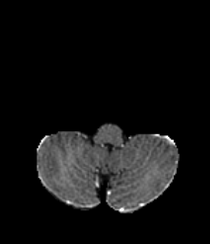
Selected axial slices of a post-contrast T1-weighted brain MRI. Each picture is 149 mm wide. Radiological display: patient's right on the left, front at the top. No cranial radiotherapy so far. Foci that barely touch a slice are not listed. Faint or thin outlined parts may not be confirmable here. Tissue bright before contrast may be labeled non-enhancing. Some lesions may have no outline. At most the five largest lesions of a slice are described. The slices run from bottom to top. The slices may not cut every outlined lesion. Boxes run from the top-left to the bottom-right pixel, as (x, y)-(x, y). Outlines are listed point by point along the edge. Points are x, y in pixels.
Slice 1: No metastasis is outlined at this level.
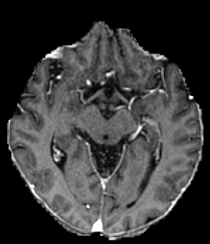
Slice 2: No lesion marked on this slice.
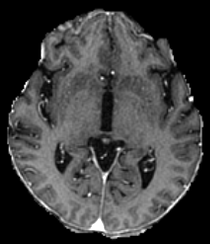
Slice 3: Thin, surface-based enhancing metastasis over the right frontal region, 11 × 6 mm, outline (69, 20) (72, 20) (71, 26) (67, 26) (65, 30) (59, 28) (59, 24) (68, 22); plaque-like enhancing deposit over the right frontal region, 21 mm from end to end in two parts, parts at outline (93, 10) (96, 10) (96, 13) (92, 15) (91, 19) (86, 19) (84, 17) (84, 14) (87, 14) and outline (101, 10) (105, 10) (105, 13) (102, 13); plaque-like enhancing deposit over the left frontal region, 8 × 3 mm, outline (142, 33) (146, 33) (152, 36) (152, 38) (149, 39) (147, 37) (143, 36).
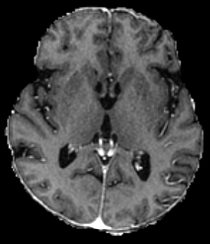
Slice 4: Thin, surface-based enhancing metastasis over the right frontoparietal region, 11 mm long and up to 3 mm thick, outline (45, 205) (51, 209) (58, 211) (58, 214) (53, 214) (50, 211) (46, 210); thin, surface-based enhancing metastasis over the right frontal region, 4 mm, box (66, 13)-(71, 14); plaque-like enhancing deposit over the right frontal region, 22 mm from end to end in two parts, parts at outline (79, 7) (86, 7) (86, 9) (84, 12) (75, 12) (75, 10) (78, 9) and outline (91, 7) (103, 7) (104, 9) (106, 8) (105, 10) (99, 9) (97, 10) (96, 12) (93, 12); plaque-like enhancing deposit over the left frontal region, 31 mm from end to end in two parts, parts at outline (118, 7) (125, 7) (127, 10) (122, 10) (118, 9) and outline (132, 12) (136, 12) (137, 13) (141, 13) (144, 16) (146, 16) (149, 19) (150, 19) (152, 22) (152, 21) (152, 20) (155, 20) (158, 24) (157, 25) (157, 26) (155, 26) (155, 25) (154, 24) (154, 25) (154, 26) (150, 26) (150, 25) (149, 24) (148, 24) (148, 23) (146, 20) (144, 20) (143, 19) (141, 19) (141, 17) (140, 16) (134, 16) (134, 15) (133, 14) (132, 14).
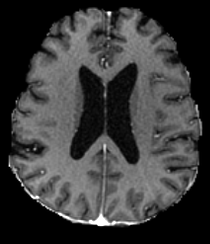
Slice 5: Plaque-like enhancing deposit over the right parieto-occipital region, 16 mm long and up to 3 mm thick, outline (22, 182) (23, 183) (25, 185) (26, 185) (26, 187) (30, 191) (31, 191) (32, 193) (36, 197) (35, 200) (31, 197) (30, 197) (30, 196) (28, 194) (27, 194) (27, 193) (25, 191) (24, 191) (24, 188) (22, 187); sheet-like enhancing lesion over the right frontoparietal region, 33 mm from end to end in three parts, parts at outline (44, 204) (44, 206) (42, 206) and outline (48, 207) (48, 209) (46, 209) and outline (54, 210) (61, 210) (63, 216) (78, 216) (80, 221) (85, 221) (85, 223) (73, 223) (72, 221) (65, 219) (64, 217) (59, 216); sheet-like enhancing lesion over the left parieto-occipital region, 14 mm long and up to 4 mm thick, outline (116, 221) (132, 221) (134, 224) (130, 226) (115, 226) (114, 225).
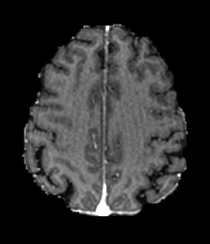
Slice 6: Plaque-like enhancing deposit over the right frontoparietal region, 16 mm long and up to 3 mm thick, outline (74, 210) (81, 210) (82, 211) (92, 211) (92, 212) (94, 211) (96, 213) (96, 216) (93, 216) (91, 214) (84, 214) (83, 213) (79, 213) (78, 211); sheet-like enhancing lesion over the left parieto-occipital region, 14 mm long and up to 3 mm thick, outline (119, 211) (128, 211) (130, 213) (131, 211) (138, 211) (138, 213) (136, 214) (119, 214) (118, 213).
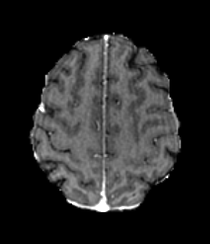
Slice 7: Sheet-like enhancing lesion over the right frontal region, 14 mm from end to end in two parts, parts at outline (45, 88) (45, 92) (43, 93) (42, 90) and outline (49, 74) (49, 85) (46, 86) (45, 76); thin, surface-based enhancing metastasis over the right frontoparietal region, 23 mm long and up to 3 mm thick, outline (67, 197) (72, 200) (75, 200) (77, 203) (84, 204) (85, 206) (86, 204) (89, 206) (92, 206) (92, 207) (93, 206) (96, 207) (96, 210) (93, 209) (86, 209) (84, 207) (75, 206) (73, 204) (69, 203) (69, 202) (66, 200); thin, surface-based enhancing metastasis over the left parieto-occipital region, 16 mm long and up to 3 mm thick, outline (137, 203) (138, 207) (134, 207) (132, 209) (123, 209) (122, 210) (116, 209) (116, 207) (120, 207) (121, 206) (125, 206) (126, 207) (133, 206); faint lesion at the surface of the left frontal lobe, 6 × 3 mm, outline (164, 75) (167, 75) (167, 77) (170, 79) (170, 81) (167, 81) (167, 80) (164, 78); thin, surface-based enhancing metastasis over the left frontoparietal region, 26 mm long and up to 4 mm thick, outline (170, 102) (173, 102) (174, 112) (177, 115) (177, 118) (180, 122) (180, 127) (178, 129) (178, 134) (180, 138) (177, 138) (177, 133) (175, 131) (175, 124) (170, 115).
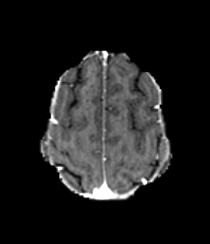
Slice 8: Sheet-like enhancing lesion over the right frontoparietal region, 61 mm from end to end in two parts, parts at outline (49, 127) (52, 128) (52, 139) (53, 140) (52, 152) (53, 158) (56, 162) (56, 166) (49, 164) (48, 158) (46, 157) (46, 149) (48, 148) (42, 147) (41, 145) (41, 142) (46, 139) (46, 131) and outline (59, 174) (62, 174) (69, 182) (75, 187) (77, 187) (80, 190) (85, 191) (87, 193) (94, 194) (96, 199) (93, 200) (91, 198) (86, 198) (84, 197) (83, 195) (79, 195) (76, 194) (74, 191) (71, 191) (62, 182) (62, 179) (59, 177); sheet-like enhancing lesion over the right frontal region, 33 × 7 mm, outline (63, 73) (66, 73) (66, 78) (65, 81) (63, 82) (63, 85) (61, 88) (59, 89) (59, 92) (58, 93) (59, 95) (59, 103) (58, 105) (56, 105) (55, 108) (53, 109) (55, 111) (55, 115) (51, 117) (51, 105) (52, 104) (53, 92) (55, 91) (55, 86) (58, 84) (59, 78) (61, 77); plaque-like enhancing deposit over the left parieto-occipital region, 12 mm long and up to 4 mm thick, outline (132, 188) (135, 188) (134, 194) (131, 195) (130, 197) (122, 199) (119, 195) (126, 193) (131, 190); plaque-like enhancing deposit over the left frontoparietal region, 77 mm from end to end in three parts, parts at outline (147, 73) (150, 73) (152, 77) (155, 79) (155, 83) (160, 86) (161, 89) (161, 105) (160, 106) (158, 106) (158, 100) (157, 99) (157, 90) (154, 88) (153, 85) (150, 84) (150, 83) (145, 79) (145, 75) (146, 75) and outline (165, 133) (165, 136) (168, 138) (168, 141) (170, 142) (170, 158) (168, 159) (168, 163) (165, 166) (164, 173) (160, 177) (156, 178) (152, 181) (151, 175) (160, 166) (161, 158) (163, 157) (164, 154) (164, 148) (163, 147) (163, 134) and outline (161, 115) (163, 116) (163, 121) (164, 122) (163, 127) (160, 126) (160, 124) (159, 123) (160, 120) (160, 116).
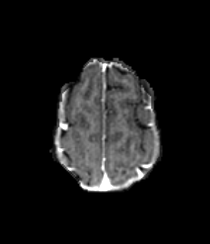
Slice 9: Sheet-like enhancing lesion over the right frontoparietal region, 45 mm from end to end in two parts, parts at outline (56, 139) (59, 141) (58, 147) (55, 145) and outline (81, 182) (87, 187) (95, 187) (95, 191) (84, 190) (81, 187); enhancing lesion at the surface of the right frontal lobe, 5 × 3 mm, (57, 133); plaque-like enhancing deposit over the right frontal region, 21 mm long and up to 4 mm thick, outline (65, 91) (71, 91) (66, 96) (66, 102) (63, 104) (65, 116) (59, 118) (59, 103) (62, 101) (62, 93); plaque-like enhancing deposit over the left parieto-occipital region, 20 mm long and up to 4 mm thick, outline (137, 175) (140, 175) (140, 180) (133, 182) (130, 187) (123, 188) (121, 190) (115, 190) (116, 185) (123, 184) (128, 180) (128, 178) (136, 177); thin, surface-based enhancing metastasis over the left frontoparietal region, 40 mm from end to end in two parts, parts at outline (154, 130) (157, 130) (158, 134) (160, 135) (160, 138) (158, 139) (160, 140) (160, 157) (151, 166) (150, 170) (147, 170) (145, 168) (145, 164) (147, 163) (148, 158) (150, 157) (152, 150) (152, 144) (154, 143) (154, 136) (152, 134) (152, 131) and outline (154, 114) (155, 115) (155, 121) (154, 122) (155, 127) (151, 127) (150, 121) (151, 120) (151, 116).
Findings: Number of metastases: ten; total tumor volume 13 mL. The largest by volume lies over the right frontoparietal region and measures 61 × 17 mm.
Impression: Multiple brain metastases.